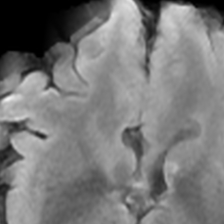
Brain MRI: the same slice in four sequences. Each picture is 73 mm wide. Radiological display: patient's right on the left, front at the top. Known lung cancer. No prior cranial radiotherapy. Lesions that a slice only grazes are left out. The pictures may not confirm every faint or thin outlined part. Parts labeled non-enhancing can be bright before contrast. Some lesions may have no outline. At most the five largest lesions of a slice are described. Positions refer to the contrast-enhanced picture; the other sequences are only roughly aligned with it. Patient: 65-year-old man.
FLAIR image.
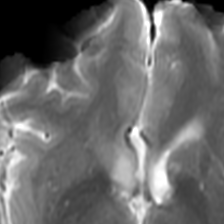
T2-weighted image.
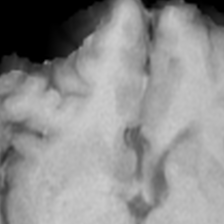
Unenhanced T1-weighted image.
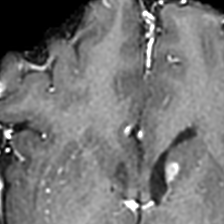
Post-contrast T1-weighted image.
- In the left deep gray matter there is an enhancing nodule, 8 × 6 mm.